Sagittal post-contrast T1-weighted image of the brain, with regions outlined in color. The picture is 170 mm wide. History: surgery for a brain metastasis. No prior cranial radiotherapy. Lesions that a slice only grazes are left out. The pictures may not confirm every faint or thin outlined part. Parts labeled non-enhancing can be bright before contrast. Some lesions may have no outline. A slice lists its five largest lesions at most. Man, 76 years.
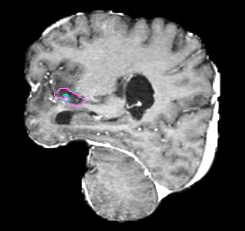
Cyan: tumor; magenta: surgical cavity.
Postoperative cavity in the right cerebral hemisphere, 21 × 10 mm. In the right cerebral hemisphere there is enhancing tissue at the cavity margin, 5 mm. It barely stands out from the surrounding brain here.